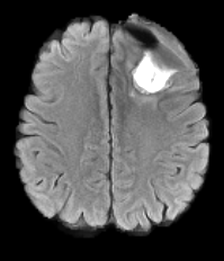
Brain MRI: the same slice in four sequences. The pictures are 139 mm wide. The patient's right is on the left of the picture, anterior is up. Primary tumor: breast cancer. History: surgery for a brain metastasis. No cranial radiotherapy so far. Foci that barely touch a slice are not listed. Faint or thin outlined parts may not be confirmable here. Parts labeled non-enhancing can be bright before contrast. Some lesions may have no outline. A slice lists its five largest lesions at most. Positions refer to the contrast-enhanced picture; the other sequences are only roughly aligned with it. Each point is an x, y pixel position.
FLAIR image.
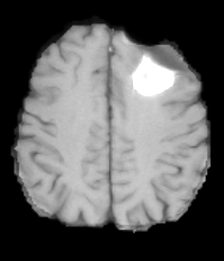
Unenhanced T1-weighted image.
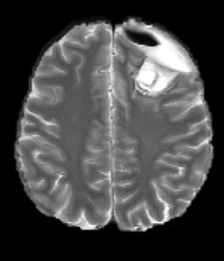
T2-weighted image.
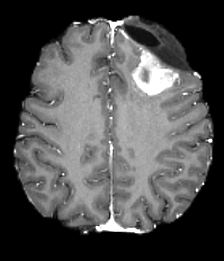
T1-weighted post-gadolinium image.
- A resection cavity of 30 × 28 mm lies in the left frontal lobe. T2/FLAIR-bright signal of 19 × 8 mm, edema or treatment change, borders it. Position: (148, 80).